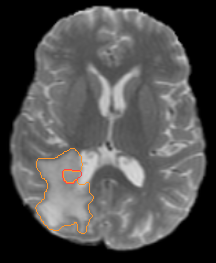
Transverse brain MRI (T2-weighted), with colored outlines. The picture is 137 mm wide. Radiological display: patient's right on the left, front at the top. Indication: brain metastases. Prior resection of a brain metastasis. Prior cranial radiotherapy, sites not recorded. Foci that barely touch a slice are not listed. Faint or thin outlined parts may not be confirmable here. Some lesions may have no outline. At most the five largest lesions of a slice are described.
Red: tumor; orange: T2-bright signal (edema or treatment change).
In the right frontoparietal region there is a lesion, 12 × 10 mm. T2/FLAIR-bright signal around it, in keeping with edema, spans 55 × 42 mm.